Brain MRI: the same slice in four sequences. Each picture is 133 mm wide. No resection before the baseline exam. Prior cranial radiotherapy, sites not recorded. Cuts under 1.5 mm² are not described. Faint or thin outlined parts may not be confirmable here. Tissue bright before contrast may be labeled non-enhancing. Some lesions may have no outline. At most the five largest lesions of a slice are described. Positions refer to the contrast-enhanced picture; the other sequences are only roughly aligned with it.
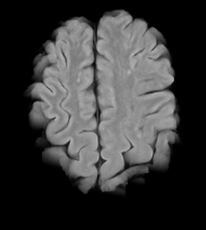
FLAIR image.
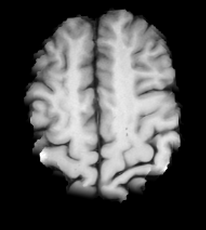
Pre-contrast T1-weighted image.
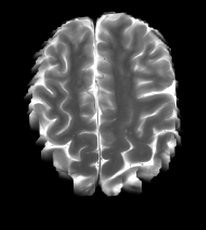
T2-weighted image.
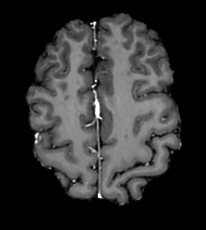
Post-contrast T1-weighted image.
- A metastasis at the surface of the right frontal lobe measures 8 × 5 mm.